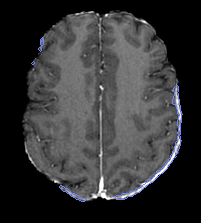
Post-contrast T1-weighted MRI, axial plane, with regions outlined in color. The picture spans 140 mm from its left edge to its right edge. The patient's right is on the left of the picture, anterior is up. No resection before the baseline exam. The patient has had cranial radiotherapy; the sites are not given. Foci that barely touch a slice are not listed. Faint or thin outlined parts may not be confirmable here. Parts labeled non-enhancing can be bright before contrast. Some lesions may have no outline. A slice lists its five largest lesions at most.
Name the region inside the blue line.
Over the right frontotemporal region there is a sheet-like enhancing lesion, 19 mm from end to end in two parts. There is a plaque-like enhancing deposit over the right parieto-occipital region, measuring 20 mm long and up to 3 mm thick. A sheet-like enhancing lesion over the left cerebral hemisphere measures 89 mm from end to end in two parts.